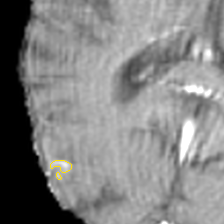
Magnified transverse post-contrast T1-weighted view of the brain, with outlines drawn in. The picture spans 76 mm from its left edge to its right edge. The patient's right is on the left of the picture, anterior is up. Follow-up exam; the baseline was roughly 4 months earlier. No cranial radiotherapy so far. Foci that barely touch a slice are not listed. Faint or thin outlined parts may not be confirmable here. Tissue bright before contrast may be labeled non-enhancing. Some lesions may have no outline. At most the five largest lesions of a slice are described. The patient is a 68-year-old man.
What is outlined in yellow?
An enhancing metastasis, 7 × 6 mm in two parts, lies in the right parieto-occipital region.